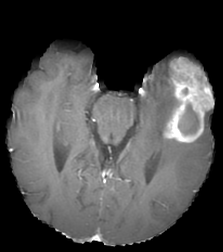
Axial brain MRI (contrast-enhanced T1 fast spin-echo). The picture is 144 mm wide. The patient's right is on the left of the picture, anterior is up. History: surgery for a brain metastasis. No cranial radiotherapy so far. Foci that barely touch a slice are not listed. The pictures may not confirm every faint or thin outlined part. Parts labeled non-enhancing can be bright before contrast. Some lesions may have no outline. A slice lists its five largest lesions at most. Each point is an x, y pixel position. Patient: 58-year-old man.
- A resection cavity of 19 × 15 mm lies in the left temporal lobe. Position: (193, 89).
- Outlined tumor tissue touching the cavity in the left cerebral hemisphere measures 58 × 35 mm. It has a part labeled non-enhancing. Position: (183, 125).